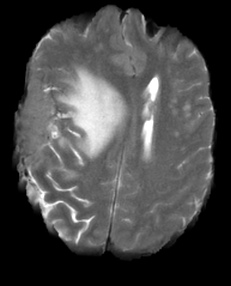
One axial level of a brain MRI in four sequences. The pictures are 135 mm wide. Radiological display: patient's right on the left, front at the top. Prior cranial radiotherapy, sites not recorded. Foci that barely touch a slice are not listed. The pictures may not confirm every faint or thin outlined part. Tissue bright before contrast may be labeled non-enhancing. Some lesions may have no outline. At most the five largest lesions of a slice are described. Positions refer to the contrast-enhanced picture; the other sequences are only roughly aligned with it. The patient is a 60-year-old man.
T2-weighted image.
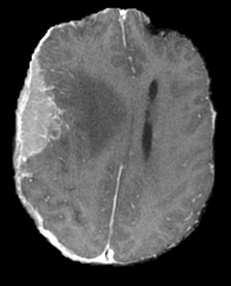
Post-contrast T1-weighted image.
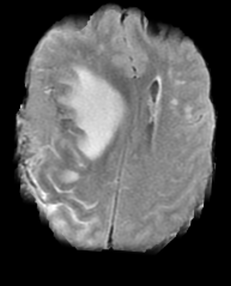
T2 FLAIR image.
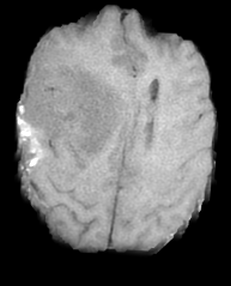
Unenhanced T1-weighted image.
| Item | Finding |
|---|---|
| Lesion 1 | sheet-like enhancing lesion over the right cerebral hemisphere, 149 mm from end to end in four parts, with a part labeled non-enhancing, edema 4 mm beside it |